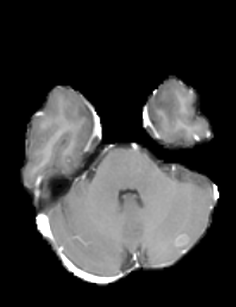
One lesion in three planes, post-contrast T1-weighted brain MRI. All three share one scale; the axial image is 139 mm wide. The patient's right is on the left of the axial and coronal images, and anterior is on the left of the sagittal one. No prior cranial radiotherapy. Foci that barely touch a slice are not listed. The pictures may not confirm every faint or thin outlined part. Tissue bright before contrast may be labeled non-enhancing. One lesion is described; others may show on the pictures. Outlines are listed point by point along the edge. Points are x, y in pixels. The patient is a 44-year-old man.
Axial: 10 × 9 mm, faint, outline 180,234 187,234 189,237 189,243 188,245 182,246 179,249 174,245 173,239.
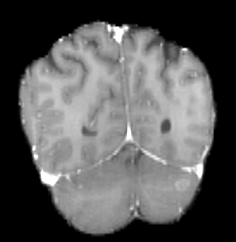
Coronal: 10 × 8 mm, faint, outline 178,179 187,179 189,182 188,189 184,192 177,192 173,184.
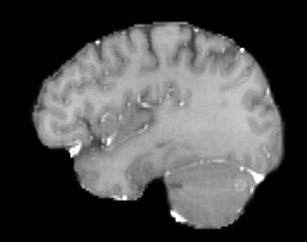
Sagittal: 9 × 9 mm, faint, outline 238,179 244,179 246,182 246,189 243,192 234,191 233,182 235,182.
The images show an enhancing nodule in the left cerebellar hemisphere. Overall size: 10 × 9 mm axially, 7 mm craniocaudally; volume 0.30 mL.